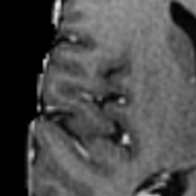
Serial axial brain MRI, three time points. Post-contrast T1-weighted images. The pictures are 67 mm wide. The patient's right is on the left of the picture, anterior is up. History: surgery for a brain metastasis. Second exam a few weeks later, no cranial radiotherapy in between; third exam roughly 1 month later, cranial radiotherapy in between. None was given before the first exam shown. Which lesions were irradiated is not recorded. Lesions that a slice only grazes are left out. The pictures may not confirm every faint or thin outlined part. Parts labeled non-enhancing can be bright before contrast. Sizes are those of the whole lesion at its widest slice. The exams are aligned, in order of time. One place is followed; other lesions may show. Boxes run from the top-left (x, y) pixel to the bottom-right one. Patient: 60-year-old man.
First exam: no lesion outlined at this place.
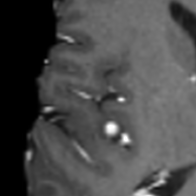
Second exam: 6 × 5 mm, 0.08 mL, box (102, 121) to (117, 136).
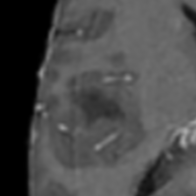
Third exam: no lesion outlined at this place.
- The images follow a lesion in the right cerebral hemisphere.
- On the second exam, it has newly appeared (6 mm).
- On the third exam, it has no outline now; it measured 6 mm.